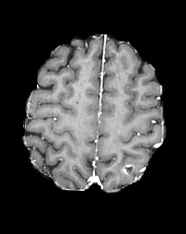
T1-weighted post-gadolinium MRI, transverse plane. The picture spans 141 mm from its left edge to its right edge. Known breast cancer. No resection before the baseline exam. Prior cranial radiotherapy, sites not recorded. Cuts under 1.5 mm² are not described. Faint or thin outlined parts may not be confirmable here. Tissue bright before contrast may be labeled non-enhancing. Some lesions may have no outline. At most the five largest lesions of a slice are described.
Findings: A metastasis, 12 × 9 mm, lies in the left parietal lobe. A non-enhancing core lies within it.
Impression: Enhancing lesion in the left parietal lobe.